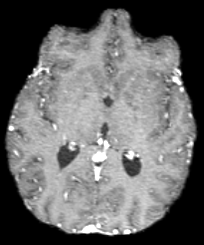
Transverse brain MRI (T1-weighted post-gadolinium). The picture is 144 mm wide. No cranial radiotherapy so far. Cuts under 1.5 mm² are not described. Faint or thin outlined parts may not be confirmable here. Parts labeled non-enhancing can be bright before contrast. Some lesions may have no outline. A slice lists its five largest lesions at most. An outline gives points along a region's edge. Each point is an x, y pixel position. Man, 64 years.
Findings: There is a lesion in the left occipital lobe, measuring 10 × 9 mm. In the picture: outline (102, 213) (108, 215) (110, 221) (104, 225) (98, 226) (96, 218) (98, 215) (101, 215).
Impression: Faint lesion in the left occipital lobe.